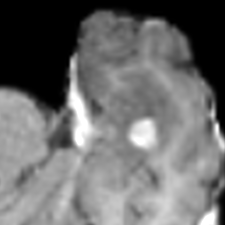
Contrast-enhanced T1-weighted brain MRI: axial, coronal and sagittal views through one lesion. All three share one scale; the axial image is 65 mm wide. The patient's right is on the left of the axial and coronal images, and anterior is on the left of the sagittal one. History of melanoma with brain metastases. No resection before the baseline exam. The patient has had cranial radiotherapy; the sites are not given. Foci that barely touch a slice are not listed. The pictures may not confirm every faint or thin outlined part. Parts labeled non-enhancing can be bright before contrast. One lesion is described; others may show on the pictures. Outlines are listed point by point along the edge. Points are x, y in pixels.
Axial: 12 × 11 mm, outline (143, 116) (154, 116) (158, 122) (157, 153) (142, 153) (126, 140) (126, 127).
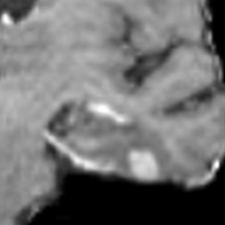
Coronal: 12 × 10 mm, outline (134, 150) (148, 150) (156, 155) (157, 182) (139, 182) (128, 177) (131, 166) (126, 162) (126, 154).
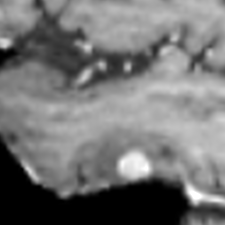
Sagittal: 11 × 10 mm, outline (129, 150) (143, 150) (153, 161) (153, 174) (140, 182) (124, 182) (116, 173) (116, 162).
The images show an enhancing nodule in the left temporal lobe. Overall size: 12 × 11 mm axially, 9 mm craniocaudally; volume 0.50 mL.